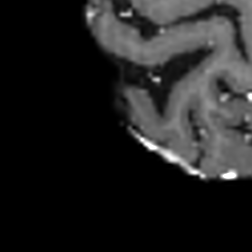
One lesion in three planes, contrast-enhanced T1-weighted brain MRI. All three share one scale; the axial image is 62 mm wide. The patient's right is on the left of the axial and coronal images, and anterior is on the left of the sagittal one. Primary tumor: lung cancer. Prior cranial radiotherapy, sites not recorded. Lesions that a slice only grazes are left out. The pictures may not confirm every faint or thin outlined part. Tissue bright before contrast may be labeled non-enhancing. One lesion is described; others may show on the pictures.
Axial: 22 mm long and up to 3 mm thick.
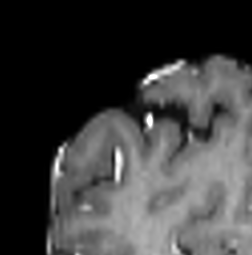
Coronal: 10 mm long and up to 3 mm thick.
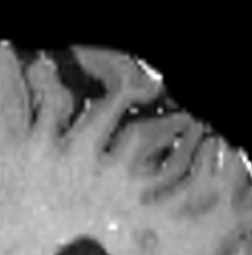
Sagittal: 8 × 3 mm.
There is a sheet-like enhancing lesion over the right parietal region. It extends over 22 mm in the axial plane and 5 mm in height; volume 0.15 mL.